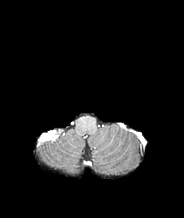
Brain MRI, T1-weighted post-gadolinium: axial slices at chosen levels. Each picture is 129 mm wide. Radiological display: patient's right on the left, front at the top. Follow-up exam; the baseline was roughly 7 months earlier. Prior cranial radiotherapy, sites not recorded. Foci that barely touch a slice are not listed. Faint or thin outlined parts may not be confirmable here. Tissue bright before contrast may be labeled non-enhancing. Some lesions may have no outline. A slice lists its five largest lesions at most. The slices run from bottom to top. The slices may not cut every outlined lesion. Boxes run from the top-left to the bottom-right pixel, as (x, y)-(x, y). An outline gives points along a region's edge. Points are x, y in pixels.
Slice 1: No metastasis recorded here.
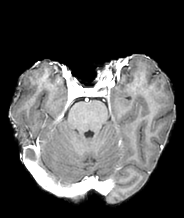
Slice 2: Enhancing lesion in the right temporal lobe, 3 mm.
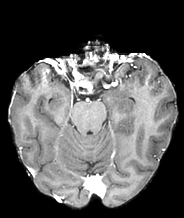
Slice 3: Enhancing nodule in the right temporal lobe, 4 mm.
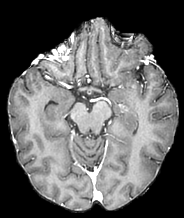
Slice 4: No lesion marked on this slice.
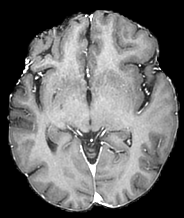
Slice 5: No metastasis recorded here.
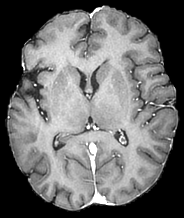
Slice 6: Lesion in the right fronto-insular region, 2 mm, (44, 84).
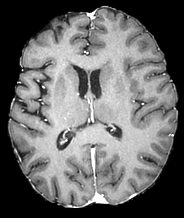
Slice 7: Metastasis in the right temporoparietal region, 2 mm.
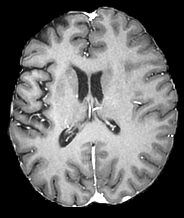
Slice 8: No metastasis is outlined at this level.
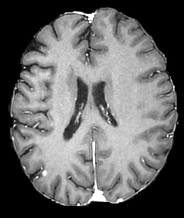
Slice 9: Enhancing lesion in the right temporoparietal region, 3 mm; metastasis in the right parieto-occipital region, 5 × 4 mm; enhancing nodule in the right frontal lobe, 3 mm; lesion in the right cerebral hemisphere, 3 mm, (51, 123).
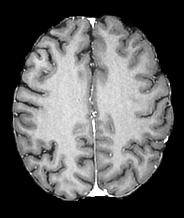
Slice 10: Metastasis in the right frontal lobe, 4 mm.
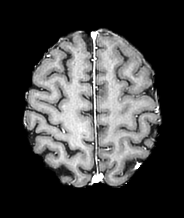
Slice 11: No lesion marked on this slice.
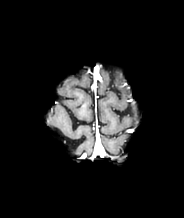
Slice 12: Enhancing metastasis in the right frontal lobe, 3 mm.
Findings: Outlined metastases on these slices: ten. The largest by volume, 5 × 4 mm, is in the right parieto-occipital region.
Impression: Multiple brain metastases.